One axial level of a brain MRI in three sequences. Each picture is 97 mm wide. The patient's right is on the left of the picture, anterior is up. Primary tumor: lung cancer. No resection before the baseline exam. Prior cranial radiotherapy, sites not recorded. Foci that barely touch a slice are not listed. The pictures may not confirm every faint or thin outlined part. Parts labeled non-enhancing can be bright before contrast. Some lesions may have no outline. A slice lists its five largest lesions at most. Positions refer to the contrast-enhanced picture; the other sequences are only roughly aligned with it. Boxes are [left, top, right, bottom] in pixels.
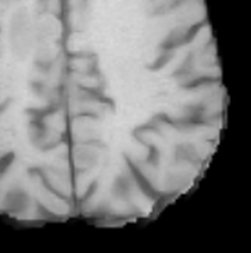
Unenhanced T1-weighted image.
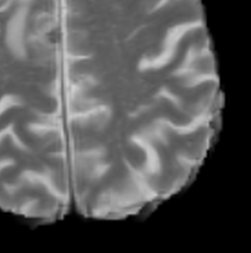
T2-weighted image.
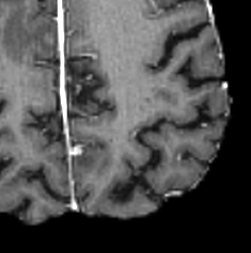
Contrast-enhanced T1-weighted image.
- A lesion, 4 mm, lies in the paramedian frontal region. It is faint on this slice. Bright T2/FLAIR signal (edema or treatment change) of 30 × 22 mm surrounds it. Position: box [45, 32, 54, 42].
- There is an enhancing metastasis in the paramedian parietal region, measuring 6 × 4 mm. Surrounding edema measures 10 × 8 mm on this slice. Location in the picture: box [70, 145, 84, 156].